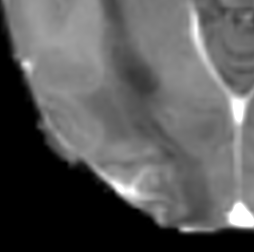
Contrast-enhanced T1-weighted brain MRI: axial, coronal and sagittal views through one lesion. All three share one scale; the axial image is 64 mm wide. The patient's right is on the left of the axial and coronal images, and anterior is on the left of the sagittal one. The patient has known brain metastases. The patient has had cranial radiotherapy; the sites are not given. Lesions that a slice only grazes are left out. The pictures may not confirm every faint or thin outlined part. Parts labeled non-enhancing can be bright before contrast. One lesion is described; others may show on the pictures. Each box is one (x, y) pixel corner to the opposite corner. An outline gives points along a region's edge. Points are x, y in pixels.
Axial: 16 mm long and up to 5 mm thick, outline 98,167 115,181 124,184 130,183 140,168 149,167 150,173 140,178 140,192 142,195 147,192 151,199 145,201 142,197 139,203 126,203 96,175.
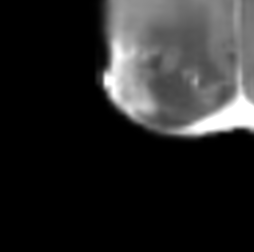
Coronal: 14 mm long and up to 5 mm thick, box (104, 38) to (140, 90).
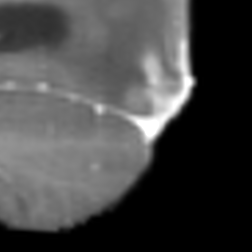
Sagittal: 13 mm long and up to 5 mm thick, box (175, 40) to (192, 90).
The images show enhancement along the surgical cavity over the right occipital region. It extends over 16 mm in the axial plane and 13 mm in height; volume 0.34 mL.